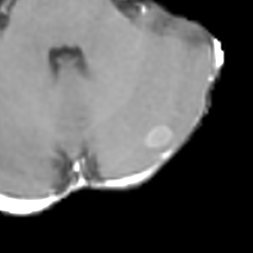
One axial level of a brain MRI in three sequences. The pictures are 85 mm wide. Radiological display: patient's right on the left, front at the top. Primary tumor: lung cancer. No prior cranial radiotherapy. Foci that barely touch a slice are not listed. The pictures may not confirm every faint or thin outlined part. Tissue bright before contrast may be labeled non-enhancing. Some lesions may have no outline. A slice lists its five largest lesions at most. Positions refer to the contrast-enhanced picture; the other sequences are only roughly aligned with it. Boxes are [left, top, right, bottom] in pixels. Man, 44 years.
Contrast-enhanced T1-weighted image.
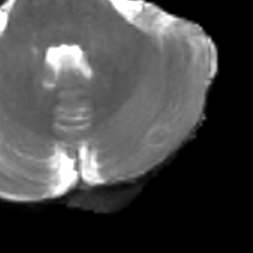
T2-weighted image.
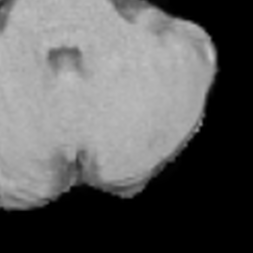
Unenhanced T1-weighted image.
- In the left cerebellar hemisphere there is a faint lesion, 11 × 8 mm. T2/FLAIR-bright signal of 6 × 4 mm, in keeping with edema, is outlined beside it. Location in the picture: box [142, 124, 172, 147].